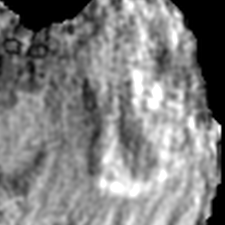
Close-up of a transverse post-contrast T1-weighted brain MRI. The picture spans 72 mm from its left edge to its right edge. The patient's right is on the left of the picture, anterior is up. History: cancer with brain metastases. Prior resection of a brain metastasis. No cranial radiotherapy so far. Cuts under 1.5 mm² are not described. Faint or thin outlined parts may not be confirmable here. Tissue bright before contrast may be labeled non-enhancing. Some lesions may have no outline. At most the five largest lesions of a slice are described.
Postoperative cavity in the left temporal lobe, 28 × 22 mm. There is enhancing tissue at the cavity margin in the left cerebral hemisphere, measuring 39 × 32 mm. It is partly non-enhancing.